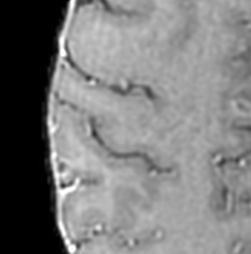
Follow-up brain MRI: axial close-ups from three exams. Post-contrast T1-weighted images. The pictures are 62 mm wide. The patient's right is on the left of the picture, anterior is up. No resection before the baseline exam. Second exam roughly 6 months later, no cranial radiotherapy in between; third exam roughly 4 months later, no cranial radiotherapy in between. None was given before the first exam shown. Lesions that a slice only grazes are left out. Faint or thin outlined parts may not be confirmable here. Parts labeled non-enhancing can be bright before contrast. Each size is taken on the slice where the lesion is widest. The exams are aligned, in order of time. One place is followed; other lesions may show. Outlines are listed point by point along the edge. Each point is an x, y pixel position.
First exam: 5 × 4 mm, 0.03 mL, faint, outline 60,159 70,159 72,161 68,167 68,176 66,179 59,178 56,169 56,163.
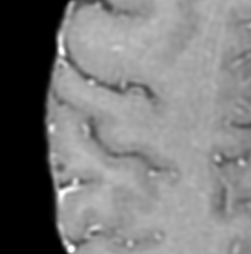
Second exam: no lesion outlined at this place.
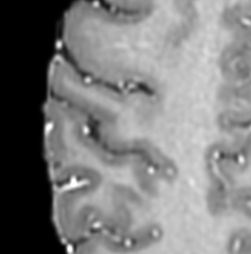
Third exam: no lesion outlined at this place.
{"lesion": "lesion in the right parietal lobe", "second exam": "is not outlined any more (5 mm before)", "third exam": "still has no outline"}